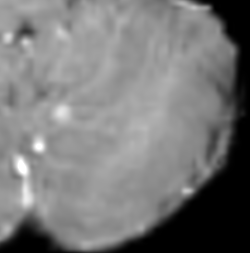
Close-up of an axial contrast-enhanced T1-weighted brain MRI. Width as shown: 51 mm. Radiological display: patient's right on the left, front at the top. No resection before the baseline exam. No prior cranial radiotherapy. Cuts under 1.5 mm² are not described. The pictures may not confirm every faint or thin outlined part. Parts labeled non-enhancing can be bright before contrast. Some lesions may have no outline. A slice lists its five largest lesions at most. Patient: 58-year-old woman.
There is an enhancing nodule in the left medial cerebellum, measuring 5 × 5 mm.